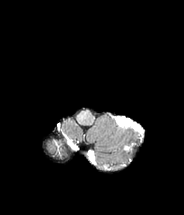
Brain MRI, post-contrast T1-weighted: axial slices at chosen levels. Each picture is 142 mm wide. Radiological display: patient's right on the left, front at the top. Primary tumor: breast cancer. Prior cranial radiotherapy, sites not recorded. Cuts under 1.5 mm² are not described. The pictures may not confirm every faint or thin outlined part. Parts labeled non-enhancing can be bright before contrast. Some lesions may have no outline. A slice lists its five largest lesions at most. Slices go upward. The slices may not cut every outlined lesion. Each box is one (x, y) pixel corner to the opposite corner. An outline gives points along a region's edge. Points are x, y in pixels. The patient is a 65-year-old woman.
Slice 1: Enhancing nodule in the left cerebellar hemisphere, 7 × 4 mm, outline 105,164 110,164 109,168 102,169 102,166; enhancing tissue at the cavity margin in the left cerebellar hemisphere, 12 mm long and up to 5 mm thick, outline 131,143 137,143 137,146 134,146 132,148 132,151 130,150 129,152 123,151 125,145 129,146.
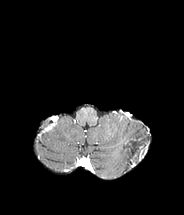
Slice 2: Enhancing tissue at the cavity margin in the left cerebellar hemisphere, 16 × 13 mm in six parts, largest parts at box (125, 140) to (129, 145) and box (125, 148) to (131, 152) and box (139, 146) to (144, 149); enhancement along the surgical cavity in the left cerebellar hemisphere, 9 × 7 mm in two parts, parts at (130, 159) and outline 134,155 137,155 135,158 133,158; surgical cavity in the left cerebellar hemisphere, 14 × 13 mm; outline 133,139 135,141 140,141 141,145 138,152 133,156 129,147 125,149 123,148 128,143 130,146 131,144 129,141.
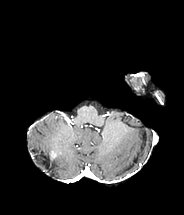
Slice 3: Enhancing lesion in the right cerebellar hemisphere, 8 × 7 mm, outline 51,150 55,152 58,150 57,153 57,157 55,159 51,159 51,157 50,156.
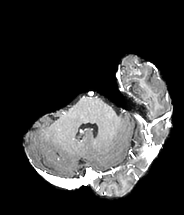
Slice 4: Metastasis in the left temporal lobe, 11 × 7 mm in three parts, parts at outline 130,66 132,66 132,69 129,68 and outline 132,72 132,75 129,75 and outline 133,69 137,69 138,71 140,70 141,71 141,75 138,75 137,74 134,75 134,72.
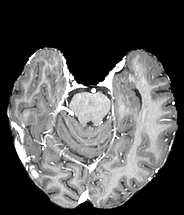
Slice 5: Enhancing nodule near the tentorium on the right, 11 × 7 mm, outline 29,166 34,166 33,168 39,174 38,178 34,179 30,176 31,172.
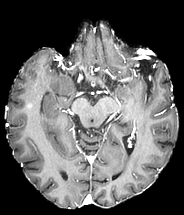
Slice 6: Enhancing lesion in the right temporal lobe, 6 × 5 mm, outline 28,102 31,102 33,104 33,107 31,109 28,109 27,106 28,104.
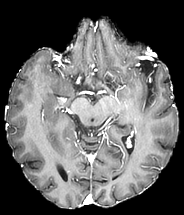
Slice 7: Lesion in the right temporal lobe, 2 mm, box (30, 105) to (32, 107); lesion in the left occipital lobe, 5 mm, box (110, 186) to (114, 191).
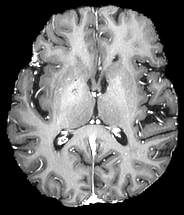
Slice 8: Enhancing lesion in the left parieto-occipital region, 2 mm, box (107, 193) to (110, 196).
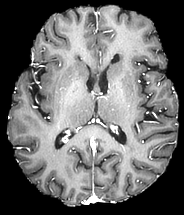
Slice 9: Metastatic lesion in the left parieto-occipital region, 5 mm, box (106, 182) to (110, 188); metastasis in the left frontal lobe, 5 mm, box (146, 73) to (150, 78).
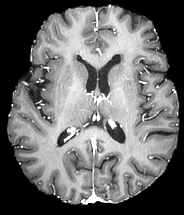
Slice 10: Enhancing metastasis in the paramedian parietal region, 4 mm, box (98, 152) to (102, 157); lesion in the left parieto-occipital region, 14 × 6 mm, outline 102,181 107,181 110,183 111,187 110,188 110,198 108,198 107,195 106,189 101,182.
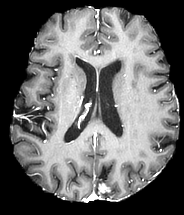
Slice 11: Lesion in the left parieto-occipital region, 15 × 10 mm in two parts, parts at outline 103,183 107,186 109,186 111,192 104,194 102,193 98,195 98,186 99,184 and outline 114,194 116,194 113,198 110,198 110,196 111,196.
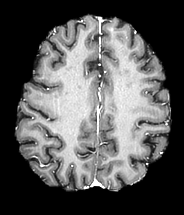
Slice 12: Enhancing lesion in the left frontal lobe, 3 mm, box (110, 28) to (114, 31).
- Outlined metastases on these slices: 11.
- The largest by volume lies in the left parieto-occipital region and measures 15 × 10 mm.
- Surgical cavity in the left cerebellar hemisphere, 15 × 13 mm, with 0.54 mL of outlined tumor touching it.